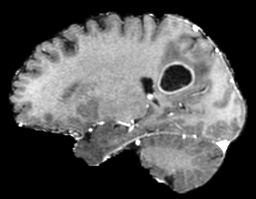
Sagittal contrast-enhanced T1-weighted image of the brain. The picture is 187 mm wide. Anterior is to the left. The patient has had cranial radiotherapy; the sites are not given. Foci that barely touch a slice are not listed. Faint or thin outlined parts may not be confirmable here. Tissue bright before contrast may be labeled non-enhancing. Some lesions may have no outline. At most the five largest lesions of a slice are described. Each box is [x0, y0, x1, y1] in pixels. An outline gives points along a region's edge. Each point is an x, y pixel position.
Postoperative cavity in the right cerebellar hemisphere, 10 × 7 mm. Position: box [165, 173, 175, 187]. A ring-enhancing lesion in the right parieto-occipital region measures 30 × 24 mm. A rim of enhancement surrounds a non-enhancing core. Location in the picture: box [156, 60, 196, 95]. Enhancement along the surgical cavity in the right cerebellar hemisphere measures 6 × 5 mm. Its enhancement is faint at this level. Position: outline 173,168 175,168 175,171 176,172 176,174 173,173 171,175 169,175 169,174 168,172 172,172 174,170 173,170.